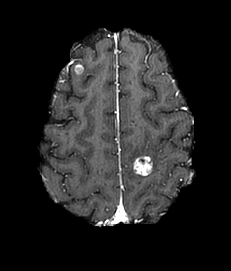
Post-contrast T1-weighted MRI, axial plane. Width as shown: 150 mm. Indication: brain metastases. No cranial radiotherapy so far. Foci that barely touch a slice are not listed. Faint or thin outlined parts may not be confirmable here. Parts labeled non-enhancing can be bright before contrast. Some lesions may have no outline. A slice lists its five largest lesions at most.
- This slice shows two metastases.
- There is an enhancing lesion in the right frontal lobe, measuring 8 × 7 mm.
- A metastatic lesion in the left frontoparietal region measures 15 × 15 mm. A small part of it does not enhance.